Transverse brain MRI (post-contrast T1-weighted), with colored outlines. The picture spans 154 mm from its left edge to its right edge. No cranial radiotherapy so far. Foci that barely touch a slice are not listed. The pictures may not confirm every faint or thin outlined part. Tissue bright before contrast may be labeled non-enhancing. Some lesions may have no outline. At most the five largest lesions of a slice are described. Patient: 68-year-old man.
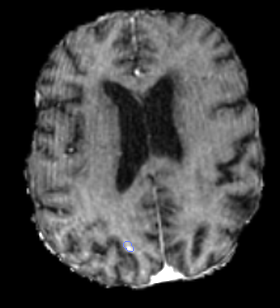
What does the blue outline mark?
There is a metastatic lesion in the right parietal lobe, measuring 6 × 4 mm.